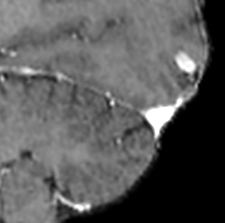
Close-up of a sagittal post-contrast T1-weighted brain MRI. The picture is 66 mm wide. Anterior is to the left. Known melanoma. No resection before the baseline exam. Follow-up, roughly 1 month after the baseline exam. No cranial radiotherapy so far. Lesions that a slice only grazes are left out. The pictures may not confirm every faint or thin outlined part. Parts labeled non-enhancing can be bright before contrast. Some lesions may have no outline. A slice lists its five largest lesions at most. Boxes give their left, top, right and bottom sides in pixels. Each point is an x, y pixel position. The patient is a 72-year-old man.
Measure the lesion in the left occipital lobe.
About 13 × 8 mm.
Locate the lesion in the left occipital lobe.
Box left=171, top=40, right=195, bottom=82.